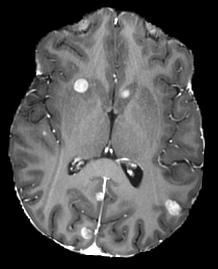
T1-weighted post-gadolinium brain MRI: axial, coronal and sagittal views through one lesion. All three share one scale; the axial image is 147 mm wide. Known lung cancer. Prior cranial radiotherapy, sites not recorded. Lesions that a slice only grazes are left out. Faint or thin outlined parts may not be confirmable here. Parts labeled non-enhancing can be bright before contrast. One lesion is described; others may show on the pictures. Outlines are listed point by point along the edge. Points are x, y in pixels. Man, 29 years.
Axial: 7 × 7 mm, outline 98,190 104,193 103,202 95,200.
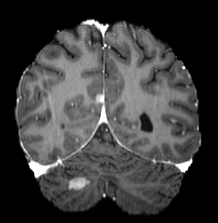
Coronal: 7 × 7 mm, outline 96,95 104,96 103,104 97,104.
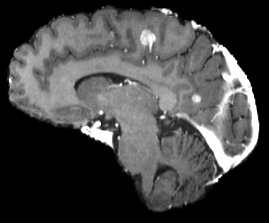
Sagittal: 8 × 7 mm, outline 192,95 200,95 201,102 194,104 191,100.
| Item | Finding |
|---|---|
| Lesion | metastasis in the paramedian parietal region |
| Size | 7 × 7 mm axial, 6 mm high, 0.14 mL |